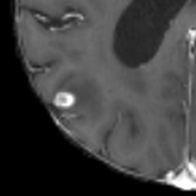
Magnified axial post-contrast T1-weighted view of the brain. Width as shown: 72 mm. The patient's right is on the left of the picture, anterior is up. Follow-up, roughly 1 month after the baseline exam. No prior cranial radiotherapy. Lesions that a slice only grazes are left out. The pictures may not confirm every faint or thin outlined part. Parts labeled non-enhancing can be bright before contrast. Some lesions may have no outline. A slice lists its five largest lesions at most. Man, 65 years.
- There is an enhancing nodule in the right parietal lobe, measuring 9 × 7 mm.